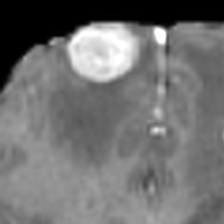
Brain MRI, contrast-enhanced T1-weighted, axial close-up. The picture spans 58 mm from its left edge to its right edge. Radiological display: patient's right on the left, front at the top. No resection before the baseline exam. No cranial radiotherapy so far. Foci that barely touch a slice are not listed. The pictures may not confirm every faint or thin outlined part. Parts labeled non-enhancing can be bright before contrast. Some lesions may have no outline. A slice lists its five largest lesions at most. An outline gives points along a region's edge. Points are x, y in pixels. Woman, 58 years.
{"lesion 1": "enhancing metastasis in the right frontal lobe, 20 × 17 mm; outline 104,22 137,30 140,60 128,75 93,84 71,71 68,43 75,28"}